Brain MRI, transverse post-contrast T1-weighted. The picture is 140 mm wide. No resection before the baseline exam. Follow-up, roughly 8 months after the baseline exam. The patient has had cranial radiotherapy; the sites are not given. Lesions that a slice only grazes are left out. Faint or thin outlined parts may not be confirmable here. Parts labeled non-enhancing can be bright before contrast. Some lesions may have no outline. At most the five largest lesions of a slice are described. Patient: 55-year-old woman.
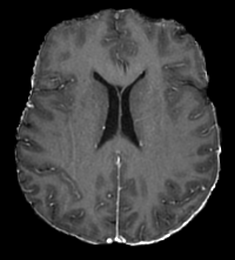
Three lesions are outlined on this slice. A sheet-like enhancing lesion over the right frontotemporal region measures 51 mm from end to end in three parts. A plaque-like enhancing deposit, 43 mm from end to end in three parts, lies over the right parieto-occipital region. A thin, surface-based enhancing metastasis over the left cerebral hemisphere measures 110 mm from end to end in three parts.